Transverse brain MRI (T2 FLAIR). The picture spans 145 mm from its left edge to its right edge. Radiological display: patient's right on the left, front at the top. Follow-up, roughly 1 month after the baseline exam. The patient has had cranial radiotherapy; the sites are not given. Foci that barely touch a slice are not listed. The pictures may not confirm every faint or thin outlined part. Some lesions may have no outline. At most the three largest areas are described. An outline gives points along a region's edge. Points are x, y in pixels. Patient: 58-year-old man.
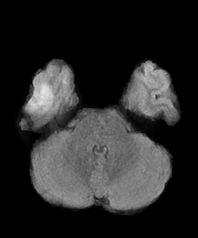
Bright signal of 24 × 16 mm, edema or treatment change, lies around an 11 × 11 mm lesion in the right temporal lobe. Extent of the bright signal: outline 42,84 48,84 53,91 54,95 53,104 49,110 43,114 30,112 28,110 28,103 35,106 38,106 43,101 42,96 35,92.